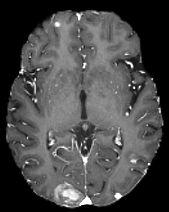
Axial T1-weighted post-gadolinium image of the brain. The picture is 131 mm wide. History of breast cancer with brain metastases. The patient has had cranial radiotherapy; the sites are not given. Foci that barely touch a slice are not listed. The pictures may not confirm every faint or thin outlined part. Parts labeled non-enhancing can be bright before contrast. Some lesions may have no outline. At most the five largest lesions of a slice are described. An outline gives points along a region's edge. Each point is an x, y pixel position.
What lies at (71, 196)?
A lesion, 25 × 18 mm, lies in the right occipital lobe. It has a part labeled non-enhancing.
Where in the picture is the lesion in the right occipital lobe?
Outline (64, 183) (71, 184) (76, 189) (84, 194) (85, 198) (82, 200) (82, 202) (79, 205) (74, 205) (73, 207) (66, 207) (63, 205) (64, 202) (63, 199) (60, 198) (59, 202) (54, 201) (54, 189) (55, 187) (58, 184) (63, 184).